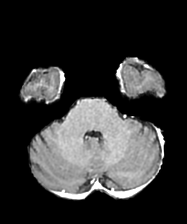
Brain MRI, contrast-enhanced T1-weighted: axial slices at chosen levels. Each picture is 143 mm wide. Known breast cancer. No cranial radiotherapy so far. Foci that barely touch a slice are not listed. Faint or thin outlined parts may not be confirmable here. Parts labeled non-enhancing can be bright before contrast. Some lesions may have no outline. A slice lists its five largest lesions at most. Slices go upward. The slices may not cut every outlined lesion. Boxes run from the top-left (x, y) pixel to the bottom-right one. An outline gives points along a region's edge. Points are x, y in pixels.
Slice 1: No lesion marked on this slice.
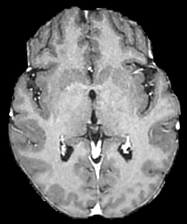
Slice 2: Thin, surface-based enhancing metastasis over the right parieto-occipital region, 34 mm from end to end in three parts; thin, surface-based enhancing metastasis over the left parieto-occipital region, 32 mm from end to end in five parts, largest parts at (141, 204) and (155, 195) and (161, 180); poorly enhancing lesion in the left cerebral hemisphere, 2 mm, (168, 167); poorly enhancing lesion in the left temporal lobe, 6 × 2 mm in two parts, parts at (172, 158) and (174, 152).
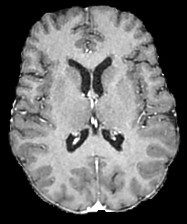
Slice 3: Sheet-like enhancing lesion over the right parieto-occipital region, 29 mm from end to end in two parts; sheet-like enhancing lesion over the left parieto-occipital region, 32 mm from end to end in two parts.
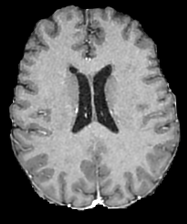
Slice 4: Plaque-like enhancing deposit over the right parieto-occipital region, 50 mm from end to end in four parts, largest parts at (40, 193) and (53, 200) and (72, 207); sheet-like enhancing lesion over the left parieto-occipital region, 31 mm from end to end in three parts; thin, surface-based enhancing metastasis over the left parieto-occipital region, 12 mm from end to end in two parts.
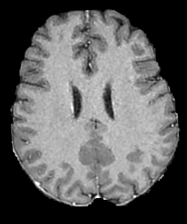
Slice 5: Plaque-like enhancing deposit over the right parieto-occipital region, 39 mm from end to end in three parts; sheet-like enhancing lesion over the left parieto-occipital region, 26 mm from end to end in two parts.
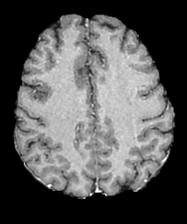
Slice 6: Thin, surface-based enhancing metastasis over the right parietal region, 6 × 2 mm.
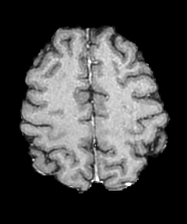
Slice 7: No metastasis recorded here.
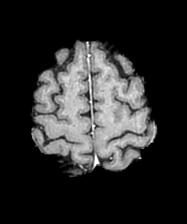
Slice 8: No metastasis recorded here.
- Outlined metastases on these slices: six.
- The largest by volume lies over the right parieto-occipital region and measures 50 × 10 mm.